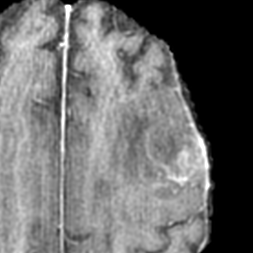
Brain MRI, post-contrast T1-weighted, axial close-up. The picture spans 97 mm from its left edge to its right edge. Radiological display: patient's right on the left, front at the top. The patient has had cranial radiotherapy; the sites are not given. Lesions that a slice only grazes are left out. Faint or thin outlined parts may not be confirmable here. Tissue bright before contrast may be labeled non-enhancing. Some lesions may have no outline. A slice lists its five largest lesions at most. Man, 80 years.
Findings: Over the left frontal region there is a sheet-like enhancing lesion, 56 mm long and up to 20 mm thick. A rim of enhancement surrounds a non-enhancing core.
Impression: Plaque-like enhancing deposit over the left frontal region.